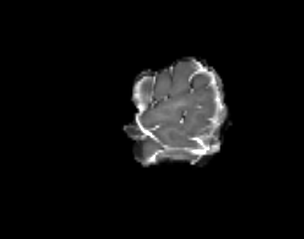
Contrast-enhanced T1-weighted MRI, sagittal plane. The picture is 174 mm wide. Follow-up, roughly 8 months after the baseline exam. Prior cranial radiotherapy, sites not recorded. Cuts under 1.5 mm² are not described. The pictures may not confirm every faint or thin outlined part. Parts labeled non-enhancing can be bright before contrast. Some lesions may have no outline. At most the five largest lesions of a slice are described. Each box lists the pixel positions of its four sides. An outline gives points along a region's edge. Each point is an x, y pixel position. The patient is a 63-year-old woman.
Findings: Three lesions are outlined on this slice. A thin, surface-based enhancing metastasis, 26 × 10 mm, lies over the left cerebral hemisphere. Location in the picture: outline (141, 77) (150, 77) (151, 78) (151, 84) (149, 85) (142, 85) (140, 87) (140, 89) (141, 90) (141, 94) (140, 95) (141, 103) (143, 104) (144, 107) (147, 109) (147, 111) (144, 115) (138, 121) (136, 121) (136, 116) (137, 116) (139, 113) (138, 103) (136, 101) (136, 85) (138, 83). A plaque-like enhancing deposit over the left cerebral hemisphere measures 48 mm from end to end in four parts. Position: largest parts at box left=188, top=77, right=192, bottom=82 and outline (194, 60) (197, 62) (200, 62) (201, 66) (205, 70) (213, 72) (216, 76) (217, 86) (220, 92) (220, 101) (224, 108) (220, 114) (222, 118) (217, 123) (220, 126) (218, 126) (216, 129) (208, 128) (213, 125) (209, 119) (213, 117) (213, 114) (215, 113) (217, 107) (217, 104) (215, 101) (215, 91) (213, 89) (209, 89) (208, 82) (201, 82) (198, 77) (190, 75) (190, 67) (193, 66) and box left=190, top=136, right=212, bottom=143. A metastatic lesion in the left temporal region measures 3 mm. In the picture: box left=204, top=146, right=209, bottom=151.
Impression: Multiple brain metastases.